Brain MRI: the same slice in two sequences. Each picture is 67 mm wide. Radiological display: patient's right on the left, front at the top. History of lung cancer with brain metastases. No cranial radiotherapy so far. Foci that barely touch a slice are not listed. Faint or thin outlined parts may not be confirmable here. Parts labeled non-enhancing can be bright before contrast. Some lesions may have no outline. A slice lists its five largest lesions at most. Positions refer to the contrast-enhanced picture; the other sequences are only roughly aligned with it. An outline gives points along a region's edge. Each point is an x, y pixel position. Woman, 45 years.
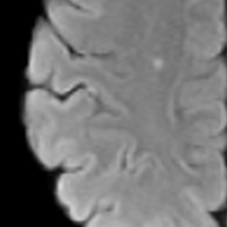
T2 FLAIR image.
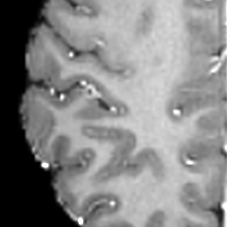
Post-contrast T1-weighted image.
An enhancing lesion in the right parietal lobe measures 6 × 5 mm. No surrounding edema is seen on this slice. Location in the picture: outline 87,84 95,84 96,89 100,91 101,97 82,98 82,89 85,88.